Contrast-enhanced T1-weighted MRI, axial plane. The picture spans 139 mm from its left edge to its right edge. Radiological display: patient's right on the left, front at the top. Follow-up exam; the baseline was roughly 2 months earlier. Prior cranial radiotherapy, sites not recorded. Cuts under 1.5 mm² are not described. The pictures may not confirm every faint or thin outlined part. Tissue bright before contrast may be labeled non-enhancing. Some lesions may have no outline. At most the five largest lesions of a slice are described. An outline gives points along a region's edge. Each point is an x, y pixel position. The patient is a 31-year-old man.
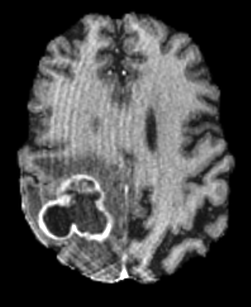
- In the right frontoparietal region there is a centrally non-enhancing metastasis, 42 × 41 mm. It is ring-enhancing. In the picture: outline (72, 175) (90, 175) (104, 190) (104, 205) (113, 216) (113, 228) (110, 237) (101, 243) (78, 236) (57, 242) (39, 228) (40, 209) (54, 197) (60, 182).